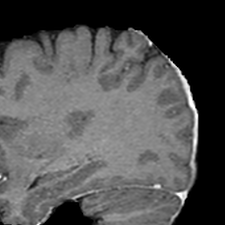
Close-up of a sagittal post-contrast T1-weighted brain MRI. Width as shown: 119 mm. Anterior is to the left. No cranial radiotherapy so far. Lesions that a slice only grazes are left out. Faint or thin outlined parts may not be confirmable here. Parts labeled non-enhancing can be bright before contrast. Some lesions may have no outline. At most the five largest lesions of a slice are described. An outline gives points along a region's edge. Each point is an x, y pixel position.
Findings: A sheet-like enhancing lesion over the right parieto-occipital region measures 75 mm from end to end in two parts. Location in the picture: parts at (139, 31) and outline 170,61 181,70 181,74 188,80 194,103 198,110 198,145 195,160 191,159 194,143 194,112 190,107 181,79.
Impression: Sheet-like enhancing lesion over the right parieto-occipital region.